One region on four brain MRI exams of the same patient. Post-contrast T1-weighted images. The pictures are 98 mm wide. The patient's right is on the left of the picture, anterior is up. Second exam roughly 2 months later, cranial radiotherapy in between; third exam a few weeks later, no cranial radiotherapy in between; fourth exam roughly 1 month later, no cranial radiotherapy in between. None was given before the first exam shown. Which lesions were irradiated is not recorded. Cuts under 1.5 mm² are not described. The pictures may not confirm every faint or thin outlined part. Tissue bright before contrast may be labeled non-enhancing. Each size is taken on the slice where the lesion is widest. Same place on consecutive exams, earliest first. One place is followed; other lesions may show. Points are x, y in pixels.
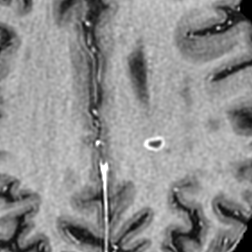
First exam: 10 × 8 mm, 0.27 mL, (155, 143).
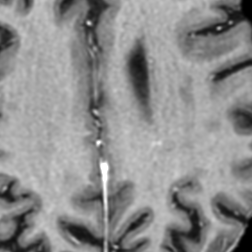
Second exam: 7 × 4 mm, 0.03 mL, faint, (157, 143).
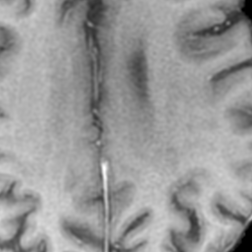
Third exam: no lesion outlined at this place.
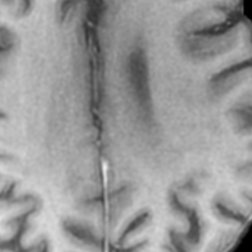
Fourth exam: no lesion outlined at this place.
A lesion in the left frontoparietal region is followed. On the second exam, it is smaller: 7 mm, previously 10 mm (volume 0.27 to 0.03 mL). On the third exam, it is no longer outlined (previously 7 mm). On the fourth exam, it still has no outline.